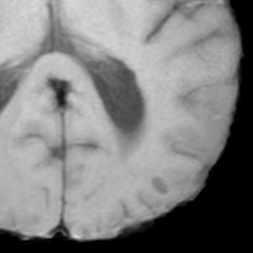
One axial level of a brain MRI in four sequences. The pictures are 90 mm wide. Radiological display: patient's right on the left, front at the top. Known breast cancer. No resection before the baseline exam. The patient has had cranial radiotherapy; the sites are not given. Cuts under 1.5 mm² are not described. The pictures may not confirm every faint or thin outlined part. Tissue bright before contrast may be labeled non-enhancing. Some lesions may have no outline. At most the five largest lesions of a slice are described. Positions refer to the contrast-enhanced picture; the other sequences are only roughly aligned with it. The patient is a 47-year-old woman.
Unenhanced T1-weighted image.
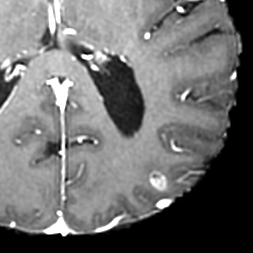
Contrast-enhanced T1-weighted image.
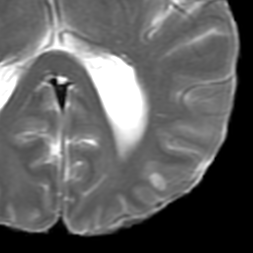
T2-weighted image.
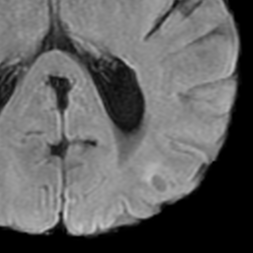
FLAIR image.
Findings: An enhancing lesion, 8 × 7 mm, lies in the left parieto-occipital region. Bright T2/FLAIR signal (edema or treatment change) of 10 × 7 mm is outlined beside it.
Impression: Enhancing lesion in the left parieto-occipital region.